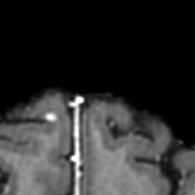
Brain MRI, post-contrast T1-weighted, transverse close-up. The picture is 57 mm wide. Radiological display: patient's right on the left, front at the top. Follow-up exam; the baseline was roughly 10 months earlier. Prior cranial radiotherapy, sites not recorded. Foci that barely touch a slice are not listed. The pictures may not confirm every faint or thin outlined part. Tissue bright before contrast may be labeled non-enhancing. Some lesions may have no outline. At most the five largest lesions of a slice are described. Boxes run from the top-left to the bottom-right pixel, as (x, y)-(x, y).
Findings: An enhancing lesion in the right frontal lobe measures 5 mm. Location in the picture: box (43, 112)-(57, 125).
Impression: Metastasis in the right frontal lobe.